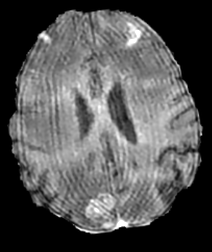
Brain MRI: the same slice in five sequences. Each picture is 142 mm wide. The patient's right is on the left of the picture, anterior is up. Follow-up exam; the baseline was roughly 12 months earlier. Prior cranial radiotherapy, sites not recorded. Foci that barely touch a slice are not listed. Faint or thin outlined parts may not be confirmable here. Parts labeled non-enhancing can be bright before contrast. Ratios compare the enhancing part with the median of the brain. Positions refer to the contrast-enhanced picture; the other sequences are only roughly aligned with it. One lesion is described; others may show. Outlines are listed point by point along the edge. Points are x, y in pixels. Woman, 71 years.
T1-weighted post-gadolinium image.
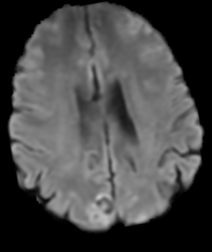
Diffusion-weighted image.
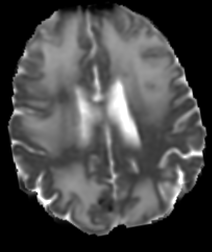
ADC map.
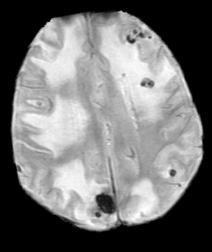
Susceptibility-weighted image.
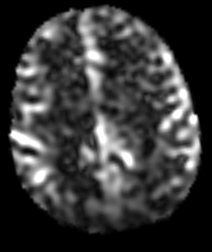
ASL perfusion image.
- In the right parietal lobe there is an enhancing metastasis, 24 × 22 mm. It is partly non-enhancing. Position: outline (99, 193) (109, 193) (114, 197) (115, 205) (111, 211) (113, 217) (111, 218) (112, 222) (114, 226) (109, 228) (103, 228) (103, 223) (109, 221) (107, 219) (103, 220) (100, 217) (92, 220) (85, 216) (85, 207) (88, 202).
- The ADC of the enhancing part is about 0.9 times that of brain.
- The ASL signal of the enhancing part is about 0.9 times that of brain.